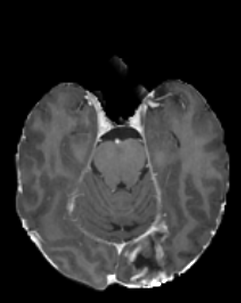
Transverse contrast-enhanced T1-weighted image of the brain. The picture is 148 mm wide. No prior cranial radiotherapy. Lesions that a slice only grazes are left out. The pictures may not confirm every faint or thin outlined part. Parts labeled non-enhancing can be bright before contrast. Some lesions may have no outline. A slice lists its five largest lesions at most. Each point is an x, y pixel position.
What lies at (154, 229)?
Enhancement along the surgical cavity near the tentorium on the left measures 28 × 16 mm in five parts.